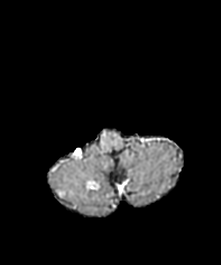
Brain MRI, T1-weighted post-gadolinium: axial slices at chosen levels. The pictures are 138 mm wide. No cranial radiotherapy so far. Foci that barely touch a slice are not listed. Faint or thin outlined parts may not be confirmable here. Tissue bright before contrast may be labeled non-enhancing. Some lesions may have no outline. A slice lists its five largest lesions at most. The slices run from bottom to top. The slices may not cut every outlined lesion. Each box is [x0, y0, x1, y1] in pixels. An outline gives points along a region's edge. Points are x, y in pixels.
Slice 1: Metastasis in the right cerebellar hemisphere, 3 mm; enhancing lesion in the right cerebellar hemisphere, 10 × 8 mm; enhancing lesion in the left cerebellar hemisphere, 2 mm.
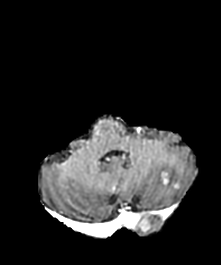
Slice 2: Enhancing lesion in the cerebellum near the midline, 5 × 3 mm; enhancing metastasis near the tentorium on the left, 8 × 8 mm; enhancing lesion in the left cerebellar hemisphere, 10 × 6 mm; enhancing lesion in the left cerebellar hemisphere, 5 × 5 mm.
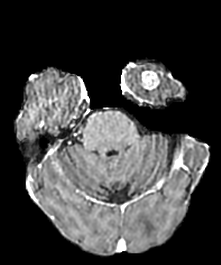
Slice 3: Enhancing lesion in the left temporal lobe, 14 × 13 mm; metastasis in the left temporal lobe, 5 mm.
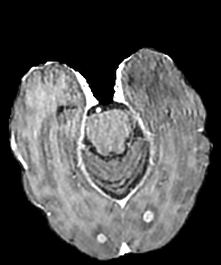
Slice 4: Enhancing metastasis in the right occipital lobe, 8 × 6 mm; enhancing metastasis near the tentorium on the left, 9 × 8 mm.
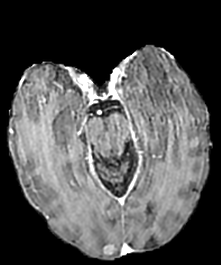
Slice 5: Enhancing metastasis in the right occipital lobe, 9 × 8 mm.
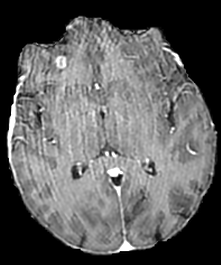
Slice 6: Metastasis in the right frontal lobe, 10 × 9 mm.
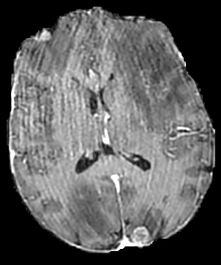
Slice 7: Enhancing metastasis in the right frontal lobe, 10 × 7 mm; lesion in the right parietal lobe, 3 mm, box [79, 194, 83, 198]; enhancing metastasis in the left parieto-occipital region, 14 × 12 mm; enhancing metastasis in the left subinsular region, 5 × 4 mm.
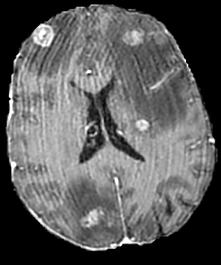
Slice 8: Metastasis in the right frontal lobe, 16 × 14 mm; enhancing metastasis in the right parieto-occipital region, 20 × 14 mm in two parts; enhancing lesion in the left frontal lobe, 15 × 11 mm; lesion in the left parieto-occipital region, 5 mm, box [134, 232, 140, 238]; enhancing nodule in the left subinsular region, 9 × 8 mm (six outlined lesions in all).
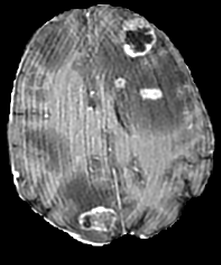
Slice 9: Poorly enhancing lesion in the right frontoparietal region, 5 × 4 mm, outline 75,155 83,157 77,165; enhancing metastasis in the right parieto-occipital region, 26 × 18 mm; metastasis in the left cerebral hemisphere, 8 × 8 mm; ring-enhancing metastasis in the left frontal lobe, 26 × 25 mm; metastatic lesion in the left frontal lobe, 15 × 10 mm.
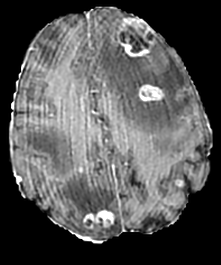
Slice 10: Metastasis in the right frontoparietal region, 5 × 4 mm; enhancing lesion in the right parieto-occipital region, 22 × 14 mm; ring-enhancing lesion in the left frontal lobe, 28 × 23 mm; enhancing lesion in the left frontal lobe, 17 × 12 mm; enhancing metastasis in the left parietal lobe, 7 × 6 mm (six outlined lesions in all).
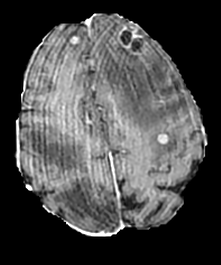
Slice 11: Metastatic lesion in the right frontal lobe, 3 mm; enhancing nodule in the right frontal lobe, 7 × 6 mm; ring-enhancing lesion in the left frontal lobe, 22 × 18 mm; enhancing lesion in the left frontoparietal region, 8 × 8 mm.
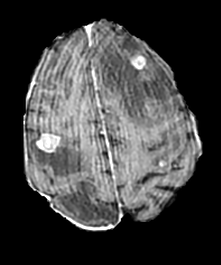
Slice 12: Enhancing metastasis in the right frontal lobe, 17 × 14 mm; enhancing metastasis in the left frontal lobe, 11 × 9 mm; metastasis in the left frontoparietal region, 6 × 6 mm.
- Outlined metastases on these slices: 30.
- The largest by volume lies in the left frontal lobe and measures 28 × 23 mm.